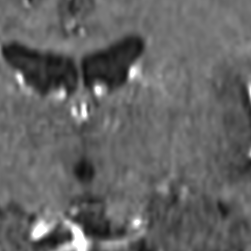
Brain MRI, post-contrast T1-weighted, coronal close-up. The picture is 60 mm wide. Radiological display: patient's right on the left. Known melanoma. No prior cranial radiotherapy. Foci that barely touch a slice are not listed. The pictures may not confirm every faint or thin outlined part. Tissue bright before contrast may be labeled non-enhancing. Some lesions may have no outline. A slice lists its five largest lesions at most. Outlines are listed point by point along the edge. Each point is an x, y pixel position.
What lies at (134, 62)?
In the left cerebral hemisphere there is a metastasis, 7 × 4 mm. It has a part labeled non-enhancing.
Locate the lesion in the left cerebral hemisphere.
Outline 132,53 143,59 140,85 130,82 126,59.
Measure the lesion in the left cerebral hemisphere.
About 7 × 4 mm.